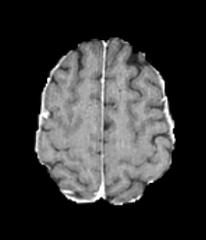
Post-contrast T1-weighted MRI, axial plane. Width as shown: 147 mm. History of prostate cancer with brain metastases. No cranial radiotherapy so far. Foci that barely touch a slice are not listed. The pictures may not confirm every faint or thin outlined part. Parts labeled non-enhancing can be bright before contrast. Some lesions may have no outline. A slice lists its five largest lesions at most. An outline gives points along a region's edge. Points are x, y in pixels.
Findings: Two lesions are outlined on this slice. A plaque-like enhancing deposit, 117 mm from end to end in four parts, lies on both sides of the midline. In the picture: largest parts at outline (68, 52) (72, 52) (72, 56) (64, 60) (62, 63) (62, 68) (58, 69) (53, 74) (53, 78) (50, 80) (49, 89) (46, 92) (46, 113) (42, 116) (43, 122) (42, 128) (40, 129) (42, 130) (42, 134) (39, 136) (39, 145) (40, 150) (42, 152) (40, 162) (36, 151) (36, 131) (39, 129) (39, 114) (40, 109) (42, 107) (42, 92) (45, 88) (50, 72) (52, 71) (54, 66) and outline (64, 191) (68, 191) (77, 199) (79, 200) (82, 200) (82, 202) (75, 202) (73, 200) (67, 199) (66, 197) (63, 195) (63, 192) and outline (136, 195) (139, 195) (141, 197) (139, 200) (137, 200) (134, 202) (127, 202) (127, 200) (133, 198) (134, 196). A plaque-like enhancing deposit, 70 mm from end to end in three parts, lies over the left frontoparietal region. In the picture: parts at outline (155, 69) (160, 75) (162, 76) (164, 81) (164, 94) (167, 97) (167, 101) (169, 103) (169, 113) (170, 116) (172, 117) (174, 124) (173, 133) (174, 139) (176, 140) (174, 142) (174, 150) (172, 150) (173, 143) (170, 140) (169, 134) (170, 130) (169, 126) (167, 125) (166, 119) (162, 117) (164, 109) (163, 105) (164, 100) (161, 92) (162, 89) (157, 86) (159, 80) (156, 78) (156, 74) (154, 73) and outline (170, 155) (172, 155) (172, 159) (170, 159) and outline (170, 160) (172, 160) (172, 163) (170, 163).
Impression: Multiple brain metastases.